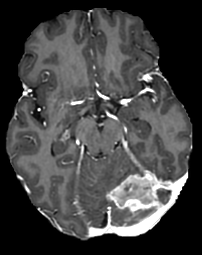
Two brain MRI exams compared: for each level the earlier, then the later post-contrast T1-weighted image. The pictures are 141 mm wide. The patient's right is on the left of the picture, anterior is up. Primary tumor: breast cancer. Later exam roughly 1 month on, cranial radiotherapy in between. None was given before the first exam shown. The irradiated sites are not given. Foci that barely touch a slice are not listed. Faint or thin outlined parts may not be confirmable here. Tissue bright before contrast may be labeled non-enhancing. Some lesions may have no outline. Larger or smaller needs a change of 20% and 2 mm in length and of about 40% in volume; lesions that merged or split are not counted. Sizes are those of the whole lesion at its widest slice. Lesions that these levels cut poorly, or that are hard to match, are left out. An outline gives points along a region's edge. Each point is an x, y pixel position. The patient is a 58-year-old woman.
Level 1, earlier: enhancing tissue at the cavity margin in the left cerebellar hemisphere, 32 mm, parts at (108, 196) and outline (139, 200) (141, 200) (143, 203) (145, 204) (147, 203) (153, 203) (155, 200) (157, 201) (157, 205) (151, 208) (148, 208) (145, 210) (140, 210) (136, 213) (130, 213) (127, 208) (125, 210) (120, 210) (120, 208) (122, 208) (125, 206) (135, 207) (138, 204) and outline (134, 175) (137, 176) (140, 176) (139, 178) (136, 178).
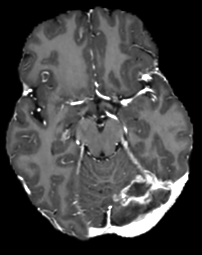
Level 1, later: the enhancing tissue at the cavity margin in the left cerebellar hemisphere measures 30 mm, previously 32 mm (volume 3.2 to 2.0 mL), outline (137, 175) (143, 176) (150, 184) (147, 182) (136, 182) (129, 188) (130, 190) (127, 193) (131, 197) (140, 197) (145, 195) (148, 189) (152, 188) (146, 199) (147, 200) (153, 196) (151, 202) (147, 204) (139, 204) (136, 201) (133, 200) (130, 204) (122, 206) (119, 200) (118, 202) (113, 201) (113, 195) (116, 194) (118, 196) (122, 189) (127, 186).
Outlined metastases on the whole exam apart from tissue at the site of surgery: none earlier, none now. Their total volume went from 0 to 0 mL.